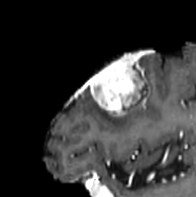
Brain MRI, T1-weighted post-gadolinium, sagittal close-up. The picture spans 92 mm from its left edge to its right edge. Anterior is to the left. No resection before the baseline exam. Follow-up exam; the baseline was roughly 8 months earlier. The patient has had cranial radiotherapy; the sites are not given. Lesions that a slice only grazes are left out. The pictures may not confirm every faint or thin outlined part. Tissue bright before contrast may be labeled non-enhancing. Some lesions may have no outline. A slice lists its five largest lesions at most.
A metastasis in the left frontal lobe measures 47 × 26 mm. A small part of it does not enhance. A sheet-like enhancing lesion over the left frontotemporal region measures 18 mm from end to end in two parts in the part shown.